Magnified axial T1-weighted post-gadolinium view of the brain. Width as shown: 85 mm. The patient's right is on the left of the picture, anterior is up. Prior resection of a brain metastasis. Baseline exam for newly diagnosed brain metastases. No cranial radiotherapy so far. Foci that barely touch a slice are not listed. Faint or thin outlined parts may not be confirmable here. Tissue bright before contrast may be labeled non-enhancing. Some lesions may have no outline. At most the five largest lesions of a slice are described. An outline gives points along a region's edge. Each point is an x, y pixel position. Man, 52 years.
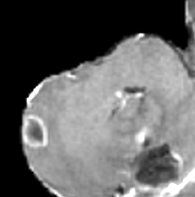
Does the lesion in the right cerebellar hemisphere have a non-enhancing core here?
Yes, a non-enhancing core is outlined in it.
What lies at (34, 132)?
An enhancing lesion, 16 × 13 mm, lies in the right cerebellar hemisphere. It enhances as a rim around a non-enhancing center.